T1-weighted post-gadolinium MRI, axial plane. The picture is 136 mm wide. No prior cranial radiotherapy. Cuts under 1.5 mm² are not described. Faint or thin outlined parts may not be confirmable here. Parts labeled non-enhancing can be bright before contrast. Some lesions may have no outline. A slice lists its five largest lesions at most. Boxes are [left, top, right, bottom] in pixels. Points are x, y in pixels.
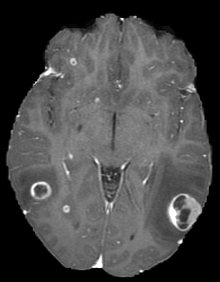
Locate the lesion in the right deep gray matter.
Box [95, 97, 101, 103].
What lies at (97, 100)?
An enhancing metastasis, 4 mm, lies in the right deep gray matter.
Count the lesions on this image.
Five: 14 × 13 mm in the right temporoparietal region, 6 × 5 mm in the right temporo-occipital region, 6 × 5 mm in the right frontal lobe, 4 mm in the right deep gray matter and 24 × 22 mm in the left temporoparietal region.